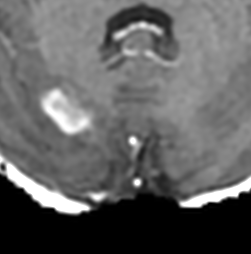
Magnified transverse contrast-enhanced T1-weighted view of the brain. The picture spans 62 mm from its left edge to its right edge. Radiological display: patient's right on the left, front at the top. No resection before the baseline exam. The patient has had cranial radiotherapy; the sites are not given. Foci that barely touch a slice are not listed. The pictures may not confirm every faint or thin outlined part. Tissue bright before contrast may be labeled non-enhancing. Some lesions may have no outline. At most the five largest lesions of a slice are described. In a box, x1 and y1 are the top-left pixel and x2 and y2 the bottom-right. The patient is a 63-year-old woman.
An enhancing lesion, 16 × 10 mm, lies in the right cerebellar hemisphere. Position: box x1=38 y1=86 x2=92 y2=135.